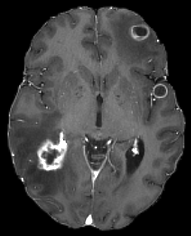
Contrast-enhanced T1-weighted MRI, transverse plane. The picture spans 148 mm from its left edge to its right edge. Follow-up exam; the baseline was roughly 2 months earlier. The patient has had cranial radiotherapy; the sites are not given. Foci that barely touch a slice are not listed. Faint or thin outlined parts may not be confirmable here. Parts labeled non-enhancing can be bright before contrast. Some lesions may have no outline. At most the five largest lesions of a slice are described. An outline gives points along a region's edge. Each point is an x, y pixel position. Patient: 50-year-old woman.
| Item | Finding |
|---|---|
| Lesions on this slice | 3 |
| Lesion 1 | enhancing metastasis in the right cerebral hemisphere, 26 × 26 mm, non-enhancing center; outline 46,139 52,140 56,144 60,145 64,150 67,150 66,157 64,158 63,167 61,169 46,172 45,170 39,169 37,167 39,164 39,158 37,157 36,151 39,149 43,140 |
| Lesion 2 | ring-enhancing metastasis in the left frontal lobe, 17 × 16 mm, rim-enhancing; outline 140,23 145,23 150,27 150,36 147,39 137,42 130,36 130,27 131,25 |
| Lesion 3 | metastatic lesion in the left frontotemporal region, 13 × 11 mm, rim-enhancing; outline 160,82 166,85 167,95 165,98 159,99 154,96 153,87 154,85 159,84 |